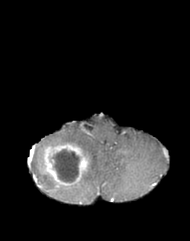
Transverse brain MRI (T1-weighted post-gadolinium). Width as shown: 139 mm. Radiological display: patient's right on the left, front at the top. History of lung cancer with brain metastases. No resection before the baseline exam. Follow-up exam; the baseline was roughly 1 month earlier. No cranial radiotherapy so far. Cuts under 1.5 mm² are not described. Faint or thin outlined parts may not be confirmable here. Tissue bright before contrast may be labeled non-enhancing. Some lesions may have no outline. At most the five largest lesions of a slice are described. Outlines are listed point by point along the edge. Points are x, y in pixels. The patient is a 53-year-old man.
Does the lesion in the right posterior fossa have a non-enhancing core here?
Yes, a non-enhancing core is outlined in it.
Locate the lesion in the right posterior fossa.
Outline (66, 144) (79, 147) (88, 166) (78, 184) (57, 188) (55, 181) (44, 171) (44, 150) (50, 145).